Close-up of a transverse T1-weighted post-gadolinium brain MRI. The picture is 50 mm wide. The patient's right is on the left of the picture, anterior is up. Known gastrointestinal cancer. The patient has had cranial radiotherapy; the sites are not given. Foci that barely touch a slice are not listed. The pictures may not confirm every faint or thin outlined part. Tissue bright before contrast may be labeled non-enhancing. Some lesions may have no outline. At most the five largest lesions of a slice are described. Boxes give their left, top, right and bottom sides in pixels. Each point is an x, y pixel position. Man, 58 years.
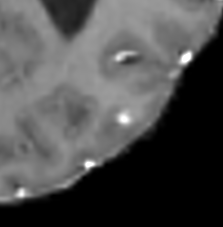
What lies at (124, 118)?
There is an enhancing metastasis in the left parieto-occipital region, measuring 5 × 4 mm.
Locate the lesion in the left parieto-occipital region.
Box left=116, top=107, right=135, bottom=126.